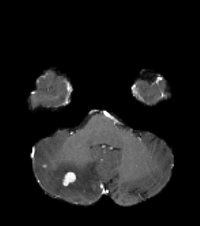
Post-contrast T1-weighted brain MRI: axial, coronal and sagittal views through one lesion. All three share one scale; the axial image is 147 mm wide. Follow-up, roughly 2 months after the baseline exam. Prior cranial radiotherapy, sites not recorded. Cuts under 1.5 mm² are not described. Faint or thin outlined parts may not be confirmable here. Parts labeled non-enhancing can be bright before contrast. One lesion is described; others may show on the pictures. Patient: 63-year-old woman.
Axial: 13 × 9 mm.
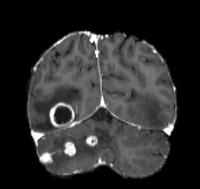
Coronal: 12 × 10 mm.
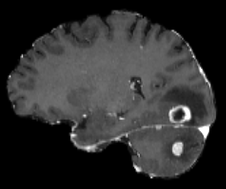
Sagittal: 12 × 11 mm.
- The images show a metastatic lesion in the right cerebellar hemisphere.
- Overall size: 13 × 9 mm axially, 12 mm craniocaudally; volume 0.58 mL.